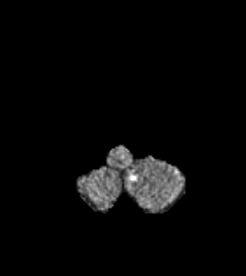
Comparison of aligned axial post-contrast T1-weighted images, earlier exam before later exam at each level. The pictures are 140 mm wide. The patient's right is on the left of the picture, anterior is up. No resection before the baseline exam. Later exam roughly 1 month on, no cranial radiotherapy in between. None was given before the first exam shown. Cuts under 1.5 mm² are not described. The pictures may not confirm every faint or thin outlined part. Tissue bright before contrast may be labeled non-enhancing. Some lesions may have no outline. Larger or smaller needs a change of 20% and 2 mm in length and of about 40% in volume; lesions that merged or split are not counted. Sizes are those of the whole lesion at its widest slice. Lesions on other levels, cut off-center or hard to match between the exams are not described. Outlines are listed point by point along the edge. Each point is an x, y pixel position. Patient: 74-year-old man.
Level 1, earlier: lesion in the left medial cerebellum, 7 mm, outline 129,173 138,175 139,180 129,181.
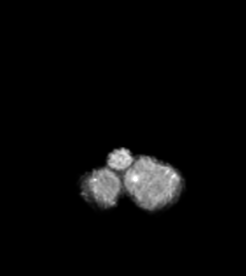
Level 1, later: the lesion in the left medial cerebellum measures about the same, 7 mm, outline 132,175 138,175 139,177 138,183 131,182.
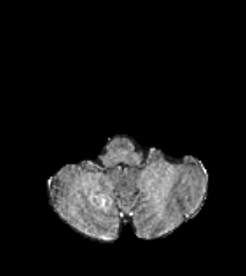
Level 2, earlier: lesion in the right cerebellar hemisphere, 15 mm.
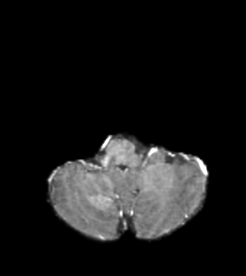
Level 2, later: the lesion in the right cerebellar hemisphere has a volume of 0.65 mL, previously 0.60 mL.
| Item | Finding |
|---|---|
| Outlined metastases | 3 earlier, 2 later |
| Their volume | 0.68 to 0.74 mL |
| Changes | one stable |